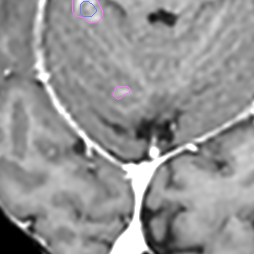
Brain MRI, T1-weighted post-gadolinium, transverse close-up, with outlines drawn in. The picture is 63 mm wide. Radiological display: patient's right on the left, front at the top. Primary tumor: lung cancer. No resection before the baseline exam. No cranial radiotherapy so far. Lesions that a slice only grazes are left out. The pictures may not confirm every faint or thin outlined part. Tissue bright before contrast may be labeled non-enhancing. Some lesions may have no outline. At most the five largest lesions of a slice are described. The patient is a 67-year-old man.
Magenta: tumor; blue: non-enhancing core.
- Near the tentorium on the right there is an enhancing nodule, 8 × 6 mm in the part shown. A rim of enhancement surrounds a non-enhancing core.
- In the right medial cerebellum there is a poorly enhancing lesion, 4 mm.